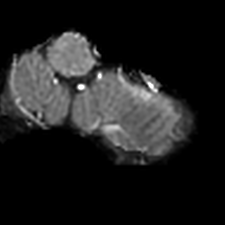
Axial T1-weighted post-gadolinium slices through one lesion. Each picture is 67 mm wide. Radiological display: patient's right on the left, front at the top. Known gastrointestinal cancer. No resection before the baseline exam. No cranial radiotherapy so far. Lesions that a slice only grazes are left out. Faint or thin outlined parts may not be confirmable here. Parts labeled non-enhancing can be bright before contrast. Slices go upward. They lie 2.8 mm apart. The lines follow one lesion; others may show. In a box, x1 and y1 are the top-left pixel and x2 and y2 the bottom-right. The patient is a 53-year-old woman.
Slice 1: the lesion has no outline here.
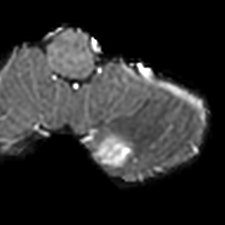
Slice 2: 12 × 10 mm, box x1=94 y1=134 x2=132 y2=168.
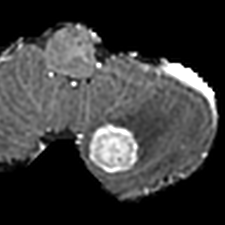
Slice 3: 16 × 15 mm, box x1=89 y1=125 x2=139 y2=174.
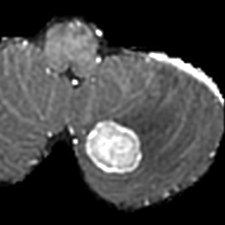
Slice 4: 19 × 16 mm, box x1=84 y1=120 x2=144 y2=175.
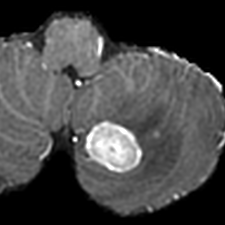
Slice 5: 18 × 15 mm, box x1=84 y1=120 x2=144 y2=172.
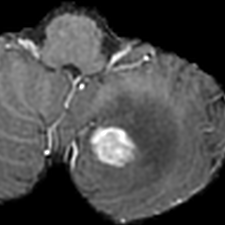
Slice 6: 16 × 13 mm, box x1=89 y1=125 x2=139 y2=170.
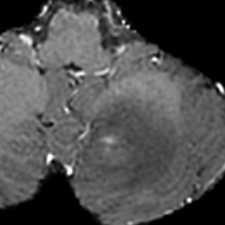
Slice 7: 8 × 7 mm, faint, box x1=99 y1=132 x2=120 y2=158.
There is a metastasis in the left cerebellar hemisphere. Overall size: 19 × 16 mm axially, 17 mm craniocaudally; volume 2.3 mL.